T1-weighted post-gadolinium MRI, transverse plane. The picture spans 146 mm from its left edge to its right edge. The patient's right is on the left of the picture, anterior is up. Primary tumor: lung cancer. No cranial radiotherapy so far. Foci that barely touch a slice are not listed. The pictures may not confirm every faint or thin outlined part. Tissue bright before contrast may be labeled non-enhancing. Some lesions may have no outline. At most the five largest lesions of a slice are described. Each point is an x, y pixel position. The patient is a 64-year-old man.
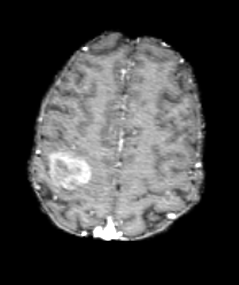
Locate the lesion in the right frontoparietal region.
(68, 171).
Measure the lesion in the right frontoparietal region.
About 30 × 24 mm.
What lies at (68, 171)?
In the right frontoparietal region there is a lesion, 30 × 24 mm. It has a part labeled non-enhancing.